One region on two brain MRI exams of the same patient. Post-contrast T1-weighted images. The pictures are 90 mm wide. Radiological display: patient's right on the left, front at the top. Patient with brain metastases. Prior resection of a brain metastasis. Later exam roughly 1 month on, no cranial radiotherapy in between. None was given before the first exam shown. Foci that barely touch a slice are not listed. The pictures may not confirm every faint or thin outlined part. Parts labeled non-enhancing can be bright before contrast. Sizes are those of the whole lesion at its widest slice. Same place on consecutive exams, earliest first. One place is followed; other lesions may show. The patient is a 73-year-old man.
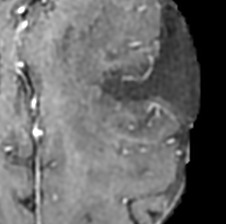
First exam: no lesion outlined at this place.
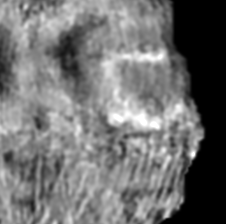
Second exam: 40 × 31 mm, 6.6 mL.
{"lesion": "enhancing tissue at the cavity margin in the left frontal lobe", "second exam": "has newly appeared (40 mm)"}